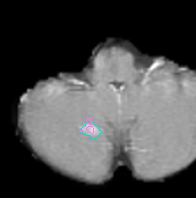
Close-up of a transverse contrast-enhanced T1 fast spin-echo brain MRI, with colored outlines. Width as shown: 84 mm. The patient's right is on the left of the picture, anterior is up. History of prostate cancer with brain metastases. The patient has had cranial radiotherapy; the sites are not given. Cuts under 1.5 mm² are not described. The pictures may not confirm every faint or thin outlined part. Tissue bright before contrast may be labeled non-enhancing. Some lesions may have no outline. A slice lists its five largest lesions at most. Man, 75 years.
Cyan: tumor; magenta: non-enhancing core.
- A poorly enhancing lesion in the right cerebellar hemisphere measures 9 × 8 mm.